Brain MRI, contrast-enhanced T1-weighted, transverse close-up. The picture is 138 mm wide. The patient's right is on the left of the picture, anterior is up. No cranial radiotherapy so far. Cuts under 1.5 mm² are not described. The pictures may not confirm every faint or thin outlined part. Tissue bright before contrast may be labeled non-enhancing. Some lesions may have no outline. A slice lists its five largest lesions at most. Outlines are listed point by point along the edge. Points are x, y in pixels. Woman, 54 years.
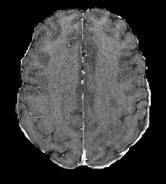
- A plaque-like enhancing deposit over the right frontotemporal region measures 64 mm from end to end in six parts. Location in the picture: largest parts at outline 19,93 19,94 20,95 19,97 19,101 18,102 18,110 16,110 16,104 17,103 17,100 18,99 17,99 17,94 and outline 23,57 25,57 23,61 23,65 22,66 23,71 21,71 21,59 and (30, 45).
- A thin, surface-based enhancing metastasis, 22 mm long and up to 2 mm thick, lies over the right parieto-occipital region. Position: outline 50,159 54,159 60,164 67,167 75,167 75,169 64,169 62,167 53,163.
- A thin, surface-based enhancing metastasis over the left cerebral hemisphere measures 115 mm from end to end in six parts. Position: largest parts at outline 116,159 117,161 113,163 109,167 106,167 103,169 92,169 89,166 93,166 94,167 95,166 102,166 110,163 111,161 and (147, 123) and outline 145,79 148,79 149,88 151,91 151,97 150,97 151,98 151,105 149,106 149,103 148,102 149,95 145,87.